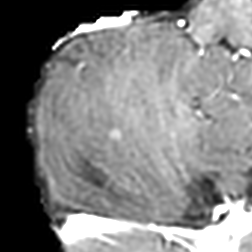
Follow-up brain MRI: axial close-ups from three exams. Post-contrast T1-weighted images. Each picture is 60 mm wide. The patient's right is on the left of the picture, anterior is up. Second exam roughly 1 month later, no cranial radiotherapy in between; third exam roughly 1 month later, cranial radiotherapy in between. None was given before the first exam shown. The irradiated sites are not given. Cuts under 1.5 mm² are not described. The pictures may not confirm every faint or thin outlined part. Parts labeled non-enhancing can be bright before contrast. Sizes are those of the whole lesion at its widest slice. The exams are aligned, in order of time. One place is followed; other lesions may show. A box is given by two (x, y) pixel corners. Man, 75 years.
First exam: 4 mm, 0.03 mL, box (108, 129)-(124, 144).
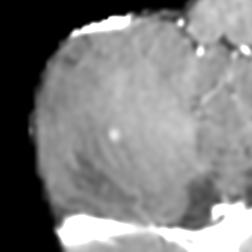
Second exam: 4 mm, 0.04 mL, box (106, 126)-(121, 142).
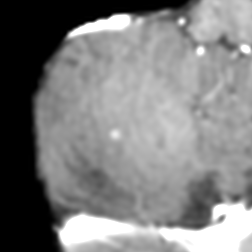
Third exam: 4 mm, 0.03 mL, faint, box (106, 126)-(121, 142).
{"lesion": "metastasis in the right cerebellar hemisphere", "second exam": "measures 4 mm, previously 4 mm (volume 0.03 to 0.04 mL)", "third exam": "measures about the same, 4 mm"}